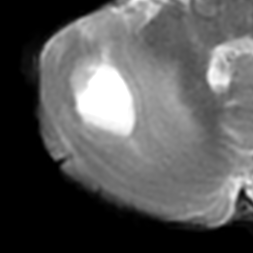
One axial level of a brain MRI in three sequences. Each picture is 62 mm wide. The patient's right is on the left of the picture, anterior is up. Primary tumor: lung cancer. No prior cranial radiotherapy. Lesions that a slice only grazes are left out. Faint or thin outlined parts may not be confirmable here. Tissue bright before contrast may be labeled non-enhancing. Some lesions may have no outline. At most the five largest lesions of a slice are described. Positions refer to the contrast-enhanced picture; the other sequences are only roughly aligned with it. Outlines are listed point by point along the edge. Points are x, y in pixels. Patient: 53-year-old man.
T2-weighted image.
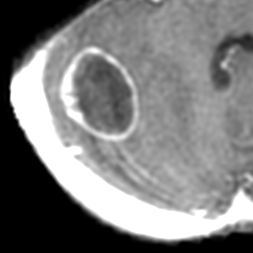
Post-contrast T1-weighted image.
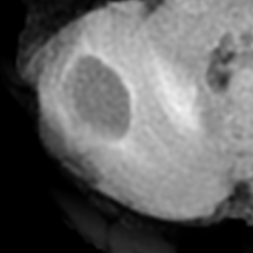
FLAIR image.
There is a centrally non-enhancing metastasis near the tentorium on the right, measuring 25 × 19 mm. It is ring-enhancing. Bright T2/FLAIR signal (edema) of 39 × 32 mm surrounds it. Position: outline (91, 43) (126, 63) (139, 90) (142, 118) (126, 142) (99, 142) (61, 107) (60, 73).